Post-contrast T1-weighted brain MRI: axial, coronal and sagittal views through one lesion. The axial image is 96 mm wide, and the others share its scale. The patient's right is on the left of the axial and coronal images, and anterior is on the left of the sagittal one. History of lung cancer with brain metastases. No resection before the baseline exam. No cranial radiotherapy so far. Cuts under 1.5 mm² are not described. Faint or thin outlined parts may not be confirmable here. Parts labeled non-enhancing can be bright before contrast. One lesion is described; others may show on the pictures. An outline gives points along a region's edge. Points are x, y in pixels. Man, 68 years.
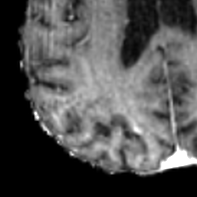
Axial: 8 × 4 mm, outline (132, 122) (137, 122) (138, 123) (141, 129) (144, 131) (144, 135) (138, 135) (138, 134) (135, 132) (132, 128) (131, 128) (131, 123).
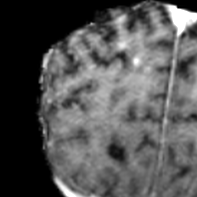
Coronal: 8 × 4 mm, outline (134, 56) (139, 56) (141, 62) (140, 67) (134, 71) (131, 70) (131, 66) (134, 64).
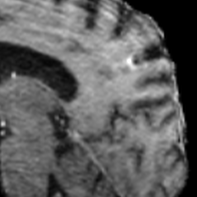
Sagittal: 8 × 6 mm, outline (127, 56) (132, 56) (132, 61) (137, 65) (136, 70) (132, 71) (128, 69) (122, 61) (125, 60).
Findings: The images show an enhancing metastasis in the right parietal lobe. It measures 8 × 4 mm in the axial plane and 7 mm in total height, with a volume of 0.09 mL.